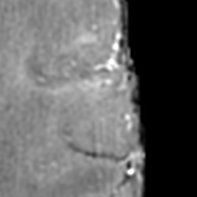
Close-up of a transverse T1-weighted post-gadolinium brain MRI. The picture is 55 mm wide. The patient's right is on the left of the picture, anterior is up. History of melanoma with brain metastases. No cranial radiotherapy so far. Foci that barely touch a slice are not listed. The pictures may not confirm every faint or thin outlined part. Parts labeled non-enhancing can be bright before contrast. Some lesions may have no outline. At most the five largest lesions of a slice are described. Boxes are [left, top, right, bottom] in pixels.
Findings: There is enhancing tissue at the cavity margin in the left frontal lobe, measuring 5 mm. Its enhancement is faint at this level. Location in the picture: box [80, 34, 96, 42]. Enhancement along the surgical cavity in the left frontal lobe measures 7 × 4 mm. Position: box [95, 57, 120, 70].
Impression: Enhancement along the surgical cavity in the left frontal lobe.